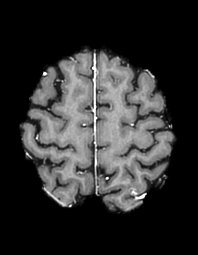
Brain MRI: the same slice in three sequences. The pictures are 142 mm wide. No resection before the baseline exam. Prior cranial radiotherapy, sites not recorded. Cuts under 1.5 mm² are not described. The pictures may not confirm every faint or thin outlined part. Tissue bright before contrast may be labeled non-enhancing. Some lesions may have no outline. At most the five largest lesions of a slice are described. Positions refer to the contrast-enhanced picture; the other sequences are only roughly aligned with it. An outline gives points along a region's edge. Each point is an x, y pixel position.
Post-contrast T1-weighted image.
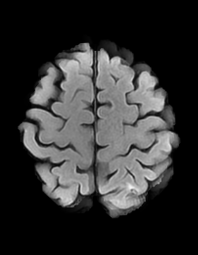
FLAIR image.
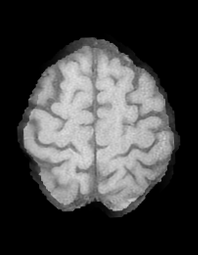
Unenhanced T1-weighted image.
- There is a metastasis in the left parietal lobe, measuring 8 × 6 mm. Bright T2/FLAIR signal (edema or treatment change) of 10 × 5 mm is outlined beside it. In the picture: outline 131,187 137,189 138,196 132,196 128,193 128,189.